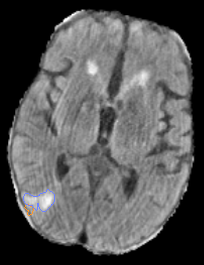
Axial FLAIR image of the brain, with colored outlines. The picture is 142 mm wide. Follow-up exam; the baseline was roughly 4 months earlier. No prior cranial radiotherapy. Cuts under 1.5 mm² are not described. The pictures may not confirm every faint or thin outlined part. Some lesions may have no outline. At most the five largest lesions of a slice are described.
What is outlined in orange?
In the right parieto-occipital region there is a metastasis, 7 × 5 mm.
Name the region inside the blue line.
FLAIR-bright signal (edema), covering 1.8 cm² of this slice.